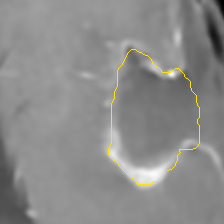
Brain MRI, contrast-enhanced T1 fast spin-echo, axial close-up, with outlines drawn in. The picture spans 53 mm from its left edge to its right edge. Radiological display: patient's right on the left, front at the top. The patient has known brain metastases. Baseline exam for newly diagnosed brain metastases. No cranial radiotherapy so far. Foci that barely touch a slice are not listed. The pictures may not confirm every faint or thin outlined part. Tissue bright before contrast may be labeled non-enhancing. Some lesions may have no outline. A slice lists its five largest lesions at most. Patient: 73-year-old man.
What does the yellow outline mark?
There is a surgical cavity in the left fronto-insular region, 32 × 23 mm on this slice.